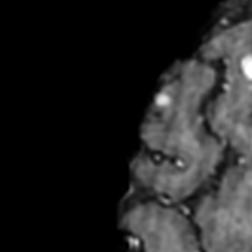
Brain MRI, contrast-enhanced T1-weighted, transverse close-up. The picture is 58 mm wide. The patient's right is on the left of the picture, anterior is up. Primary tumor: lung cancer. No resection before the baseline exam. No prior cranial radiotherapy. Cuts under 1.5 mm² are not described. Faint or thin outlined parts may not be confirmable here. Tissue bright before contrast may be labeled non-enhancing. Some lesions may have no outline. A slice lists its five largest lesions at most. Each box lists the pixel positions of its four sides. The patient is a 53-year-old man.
{"lesion 1": "enhancing lesion in the right frontal region, 4 mm; box left=156, top=93, right=172, bottom=108", "lesion 2": "enhancing nodule in the right frontal lobe, 6 × 4 mm in the part shown; box left=238, top=53, right=251, bottom=81"}